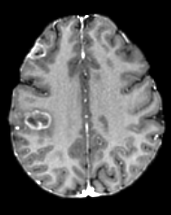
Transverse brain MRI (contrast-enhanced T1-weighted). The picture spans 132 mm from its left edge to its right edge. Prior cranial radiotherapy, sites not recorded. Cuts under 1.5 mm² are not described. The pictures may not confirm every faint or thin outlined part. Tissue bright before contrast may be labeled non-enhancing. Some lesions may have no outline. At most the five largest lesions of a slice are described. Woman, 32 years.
Two lesions are outlined on this slice. There is an enhancing lesion in the right frontoparietal region, measuring 22 × 17 mm. It enhances as a rim around a non-enhancing center. There is a metastatic lesion in the right frontal lobe, measuring 15 × 13 mm. Its center does not enhance.